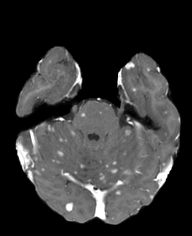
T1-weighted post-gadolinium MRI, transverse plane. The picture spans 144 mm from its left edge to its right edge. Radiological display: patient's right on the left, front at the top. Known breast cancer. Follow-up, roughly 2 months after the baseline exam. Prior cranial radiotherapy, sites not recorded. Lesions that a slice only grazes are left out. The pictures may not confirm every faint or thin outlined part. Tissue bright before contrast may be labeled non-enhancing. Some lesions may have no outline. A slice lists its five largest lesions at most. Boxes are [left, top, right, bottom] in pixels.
- A metastasis, 7 × 6 mm in two parts, lies in the right cerebellar hemisphere. In the picture: parts at box [57, 150, 64, 156] and box [61, 148, 63, 150].
- Near the tentorium on the right there is a metastasis, 8 × 6 mm. Position: box [66, 202, 74, 212].
- In the left medial cerebellum there is a metastasis, 8 × 6 mm. Position: box [99, 173, 106, 182].
- There is a faint lesion in the left posterior fossa, measuring 6 × 5 mm. Location in the picture: box [123, 169, 131, 175].
- In the left temporal region there is an enhancing metastasis, 8 × 5 mm. Location in the picture: box [125, 62, 135, 69].